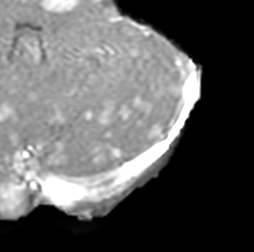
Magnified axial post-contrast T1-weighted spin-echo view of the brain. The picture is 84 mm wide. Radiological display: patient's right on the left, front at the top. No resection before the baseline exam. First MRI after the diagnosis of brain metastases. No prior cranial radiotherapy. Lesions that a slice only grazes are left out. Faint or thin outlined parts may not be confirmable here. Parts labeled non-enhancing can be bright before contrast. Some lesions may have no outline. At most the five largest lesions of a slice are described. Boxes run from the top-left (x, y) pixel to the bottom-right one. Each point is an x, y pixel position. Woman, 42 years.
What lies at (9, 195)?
An enhancing lesion near the tentorium on the right measures 9 × 8 mm in the part shown.
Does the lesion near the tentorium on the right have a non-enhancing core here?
No non-enhancing core is outlined in it.
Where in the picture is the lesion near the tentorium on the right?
Box (0, 186) to (19, 211).